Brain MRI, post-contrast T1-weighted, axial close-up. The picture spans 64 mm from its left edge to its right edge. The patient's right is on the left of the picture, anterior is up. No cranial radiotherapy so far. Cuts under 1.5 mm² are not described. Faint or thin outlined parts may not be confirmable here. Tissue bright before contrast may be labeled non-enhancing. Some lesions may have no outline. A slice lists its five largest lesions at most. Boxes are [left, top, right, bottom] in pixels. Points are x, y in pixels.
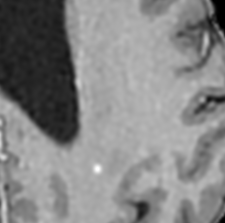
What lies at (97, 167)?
In the left frontoparietal region there is a metastasis, 4 mm.
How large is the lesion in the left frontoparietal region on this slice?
About 4 mm.